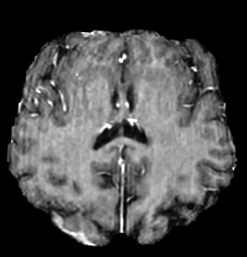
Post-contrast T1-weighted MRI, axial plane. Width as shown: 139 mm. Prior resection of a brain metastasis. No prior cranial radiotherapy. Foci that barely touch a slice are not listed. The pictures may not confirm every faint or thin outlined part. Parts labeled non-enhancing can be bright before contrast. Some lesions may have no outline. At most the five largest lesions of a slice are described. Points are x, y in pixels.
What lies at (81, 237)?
Over the right frontoparietal region there is enhancing tissue at the cavity margin, 19 mm from end to end in two parts.
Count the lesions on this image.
Two: 8 × 5 mm in the right parietal lobe and 19 mm from end to end in two parts over the right frontoparietal region.